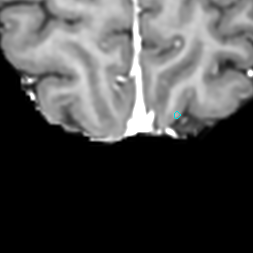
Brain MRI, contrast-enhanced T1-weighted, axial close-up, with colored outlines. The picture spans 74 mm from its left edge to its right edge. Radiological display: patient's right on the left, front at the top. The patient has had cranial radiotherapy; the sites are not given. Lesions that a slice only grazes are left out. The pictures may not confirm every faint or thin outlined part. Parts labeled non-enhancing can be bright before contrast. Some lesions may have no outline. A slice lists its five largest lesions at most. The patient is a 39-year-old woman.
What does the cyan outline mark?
There is a poorly enhancing lesion in the left parietal lobe, measuring 2 mm.